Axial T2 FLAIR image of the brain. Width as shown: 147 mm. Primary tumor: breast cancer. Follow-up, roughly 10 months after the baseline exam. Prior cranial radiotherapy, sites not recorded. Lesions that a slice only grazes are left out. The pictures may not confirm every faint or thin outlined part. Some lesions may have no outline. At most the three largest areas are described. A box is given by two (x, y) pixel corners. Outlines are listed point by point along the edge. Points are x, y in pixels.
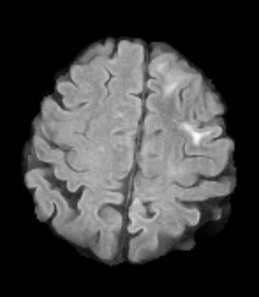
Bright signal of 18 × 11 mm, edema or treatment change, lies around a 4 mm lesion in the left frontal lobe. Extent of the bright signal: outline (184, 123) (190, 124) (200, 132) (203, 130) (214, 131) (210, 136) (204, 137) (199, 142) (199, 144) (195, 145) (191, 141) (190, 134) (183, 128). Edema of 14 × 10 mm is seen at this level, with no outlined lesion in it. Extent of the bright signal: box (165, 74)-(183, 96). Edema of 6 × 4 mm is seen at this level, with no outlined lesion in it. Extent of the bright signal: box (157, 63)-(166, 72).